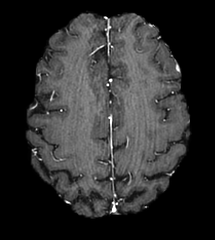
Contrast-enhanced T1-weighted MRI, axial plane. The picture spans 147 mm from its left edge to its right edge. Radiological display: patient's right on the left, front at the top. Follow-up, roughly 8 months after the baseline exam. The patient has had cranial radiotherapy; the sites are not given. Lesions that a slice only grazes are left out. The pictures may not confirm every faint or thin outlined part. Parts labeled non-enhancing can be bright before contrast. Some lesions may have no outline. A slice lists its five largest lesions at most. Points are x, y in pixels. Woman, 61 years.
Two lesions are outlined on this slice. At the surface of the left frontal lobe there is an enhancing lesion, 4 mm. Location in the picture: (150, 25). Over the left frontal region there is a thin, surface-based enhancing metastasis, 10 mm long and up to 3 mm thick. Position: (176, 66).